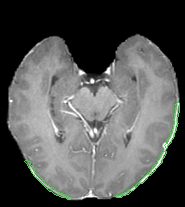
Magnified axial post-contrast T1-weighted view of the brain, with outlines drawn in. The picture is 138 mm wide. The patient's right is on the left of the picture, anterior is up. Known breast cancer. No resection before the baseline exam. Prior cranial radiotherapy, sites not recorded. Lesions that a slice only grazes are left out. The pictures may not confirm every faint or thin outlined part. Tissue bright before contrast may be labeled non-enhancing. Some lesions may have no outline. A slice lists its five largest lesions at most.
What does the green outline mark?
There is a plaque-like enhancing deposit over the right cerebral hemisphere, measuring 44 mm long and up to 3 mm thick. Its enhancement is faint at this level. There is a plaque-like enhancing deposit over the left cerebral hemisphere, measuring 84 mm from end to end in two parts.